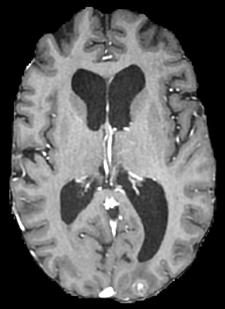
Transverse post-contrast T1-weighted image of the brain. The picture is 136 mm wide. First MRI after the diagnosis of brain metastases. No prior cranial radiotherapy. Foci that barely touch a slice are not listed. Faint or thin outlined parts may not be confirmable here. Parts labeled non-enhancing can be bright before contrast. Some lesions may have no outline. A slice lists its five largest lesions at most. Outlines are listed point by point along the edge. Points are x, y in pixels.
- There is a metastasis in the left occipital lobe, measuring 12 × 10 mm. Location in the picture: outline (137, 279) (147, 280) (149, 285) (147, 293) (143, 297) (137, 296) (132, 292) (132, 284).